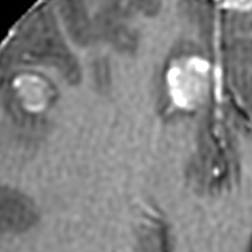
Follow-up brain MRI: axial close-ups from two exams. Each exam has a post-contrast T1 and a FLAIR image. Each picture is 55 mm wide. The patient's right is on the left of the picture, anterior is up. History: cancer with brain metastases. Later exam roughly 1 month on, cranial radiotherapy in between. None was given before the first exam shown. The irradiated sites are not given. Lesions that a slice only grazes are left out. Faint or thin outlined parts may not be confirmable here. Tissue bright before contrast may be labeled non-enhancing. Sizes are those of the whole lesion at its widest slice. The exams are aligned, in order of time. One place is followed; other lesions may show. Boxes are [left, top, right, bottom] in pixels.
First exam: 13 × 10 mm, 0.62 mL, box [166, 53, 212, 112].
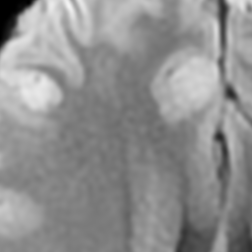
First exam, FLAIR: edema 11 × 5 mm at this level, 0.50 mL in all.
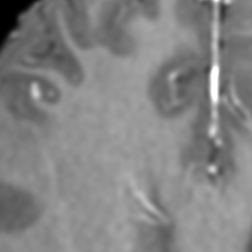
Second exam: no lesion outlined at this place.
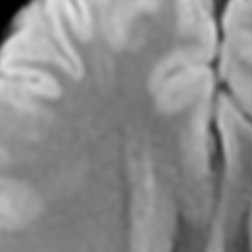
Second exam, FLAIR image.
A metastasis in the right frontal lobe is followed. On the second exam, it has no outline now; it measured 13 mm.